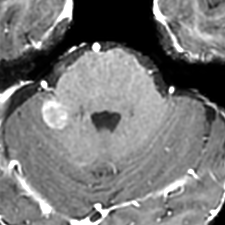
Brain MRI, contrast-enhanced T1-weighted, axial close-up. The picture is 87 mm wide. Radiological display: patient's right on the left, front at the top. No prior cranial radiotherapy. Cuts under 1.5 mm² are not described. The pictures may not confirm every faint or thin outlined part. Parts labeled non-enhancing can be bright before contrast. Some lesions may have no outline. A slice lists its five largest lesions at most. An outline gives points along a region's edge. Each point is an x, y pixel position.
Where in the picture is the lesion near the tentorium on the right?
Outline 51,97 62,97 72,105 74,120 70,128 51,130 45,124 41,109.
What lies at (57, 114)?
A lesion, 14 × 13 mm, lies near the tentorium on the right. It has a part labeled non-enhancing.
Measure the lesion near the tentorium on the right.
About 14 × 13 mm.